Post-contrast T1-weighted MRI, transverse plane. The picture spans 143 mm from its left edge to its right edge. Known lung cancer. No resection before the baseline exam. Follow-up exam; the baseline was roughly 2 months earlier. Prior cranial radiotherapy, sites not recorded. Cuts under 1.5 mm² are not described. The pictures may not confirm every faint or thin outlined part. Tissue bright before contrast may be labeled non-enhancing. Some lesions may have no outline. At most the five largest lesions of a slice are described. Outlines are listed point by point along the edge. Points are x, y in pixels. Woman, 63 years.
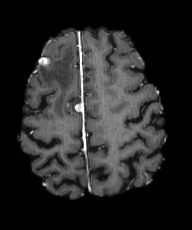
Two metastases lie at this level. There is an enhancing lesion in the right frontal lobe, measuring 10 × 8 mm. Location in the picture: outline (41, 57) (50, 57) (51, 60) (50, 65) (49, 66) (41, 66) (38, 63) (38, 60). In the paramedian frontal region there is a metastasis, 8 × 7 mm. Position: outline (78, 103) (82, 103) (83, 105) (82, 113) (77, 113) (73, 107).